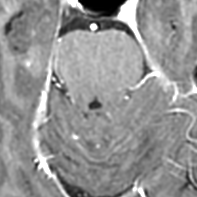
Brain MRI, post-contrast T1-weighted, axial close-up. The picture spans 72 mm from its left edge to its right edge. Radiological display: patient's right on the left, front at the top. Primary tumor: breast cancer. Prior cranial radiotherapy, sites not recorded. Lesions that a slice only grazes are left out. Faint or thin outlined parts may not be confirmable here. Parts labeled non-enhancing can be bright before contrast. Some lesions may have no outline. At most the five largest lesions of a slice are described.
- A metastatic lesion in the right temporal lobe measures 5 × 4 mm. It has a part labeled non-enhancing.
- There is an enhancing lesion in the right medial cerebellum, measuring 4 mm.